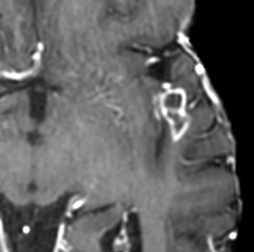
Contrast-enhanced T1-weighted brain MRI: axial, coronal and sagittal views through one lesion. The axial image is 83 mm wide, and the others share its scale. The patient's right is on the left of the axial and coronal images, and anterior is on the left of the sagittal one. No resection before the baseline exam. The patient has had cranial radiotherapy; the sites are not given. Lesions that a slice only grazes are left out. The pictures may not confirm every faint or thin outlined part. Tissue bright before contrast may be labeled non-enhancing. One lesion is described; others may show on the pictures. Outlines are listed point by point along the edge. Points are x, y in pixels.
Axial: 19 × 12 mm, outline 178,86 189,96 191,129 184,139 174,144 167,122 156,108 156,93.
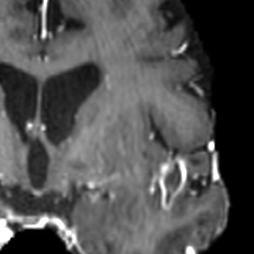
Coronal: 19 × 10 mm, outline 175,158 187,158 192,165 181,196 173,208 166,211 160,206 160,186 156,174 165,161.
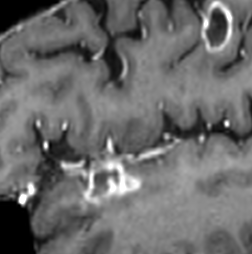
Sagittal: 20 × 16 mm, outline 104,158 119,158 127,172 144,183 110,208 93,208 80,191 87,187 92,161.
The images show enhancing tissue at the cavity margin in the left temporo-insular region. It extends over 19 mm in the axial plane and 19 mm in height; volume 1.5 mL. The non-enhancing core makes up 15% of its volume.